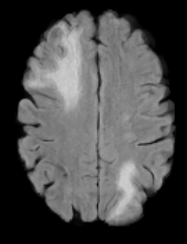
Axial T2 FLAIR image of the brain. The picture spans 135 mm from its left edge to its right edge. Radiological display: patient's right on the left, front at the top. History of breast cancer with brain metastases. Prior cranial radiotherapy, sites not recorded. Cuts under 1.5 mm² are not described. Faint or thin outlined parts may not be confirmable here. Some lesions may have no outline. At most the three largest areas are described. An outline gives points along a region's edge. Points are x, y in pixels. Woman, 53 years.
Bright signal of 64 × 45 mm, edema or treatment change, joins two lesions; the largest, 15 × 14 mm, lies in the right frontal lobe. Extent of the bright signal: outline 59,23 65,23 70,30 82,30 82,95 72,111 65,111 61,96 53,88 31,88 28,85 34,77 36,66 52,68 54,58 65,54 62,47 65,34 56,25. Bright signal of 46 × 22 mm, edema or treatment change, lies around a 24 × 15 mm lesion in the left parieto-occipital region. Extent of the bright signal: outline 128,161 133,162 136,165 137,173 133,179 133,183 136,186 137,191 139,192 140,204 136,204 135,202 126,202 120,212 118,213 115,220 108,221 108,215 110,213 111,209 117,204 118,199 121,195 121,193 117,189 117,179 119,175 120,167 125,162. Bright signal of 8 × 3 mm, edema or treatment change, borders a 10 × 8 mm lesion in the left frontoparietal region. Extent of the bright signal: outline 137,136 136,140 132,141 131,143 127,143 127,140 133,139.